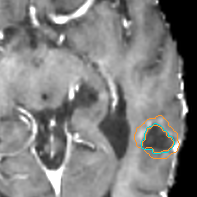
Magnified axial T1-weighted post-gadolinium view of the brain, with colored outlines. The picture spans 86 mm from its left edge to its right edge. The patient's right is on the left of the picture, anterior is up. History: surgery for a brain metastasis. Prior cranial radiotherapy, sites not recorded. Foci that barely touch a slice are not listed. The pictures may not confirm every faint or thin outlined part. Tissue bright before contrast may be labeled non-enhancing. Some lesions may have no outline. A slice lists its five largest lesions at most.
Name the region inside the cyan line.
Postoperative cavity in the left temporal lobe, 14 × 13 mm.
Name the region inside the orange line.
Enhancement along the surgical cavity in the left temporal lobe measures 20 mm long and up to 4 mm thick. Its enhancement is faint at this level.